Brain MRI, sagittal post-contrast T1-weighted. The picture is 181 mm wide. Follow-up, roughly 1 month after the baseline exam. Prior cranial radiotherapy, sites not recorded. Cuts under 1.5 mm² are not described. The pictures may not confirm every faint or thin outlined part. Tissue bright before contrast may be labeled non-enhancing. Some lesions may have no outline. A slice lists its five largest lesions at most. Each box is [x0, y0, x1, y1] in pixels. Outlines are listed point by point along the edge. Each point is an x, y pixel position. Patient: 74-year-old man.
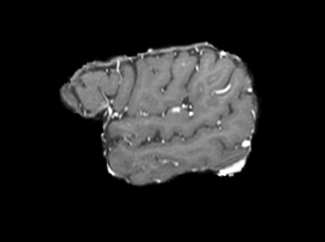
This slice shows two metastases. A metastasis, 5 × 4 mm, lies in the right temporal lobe. In the picture: outline 173,107 180,107 181,111 177,113 176,112 174,113 172,112. In the right parietal lobe there is a faint lesion, 2 mm. Location in the picture: box [182, 63, 186, 66].